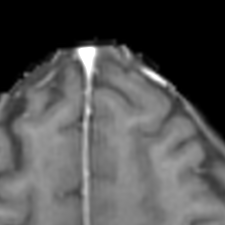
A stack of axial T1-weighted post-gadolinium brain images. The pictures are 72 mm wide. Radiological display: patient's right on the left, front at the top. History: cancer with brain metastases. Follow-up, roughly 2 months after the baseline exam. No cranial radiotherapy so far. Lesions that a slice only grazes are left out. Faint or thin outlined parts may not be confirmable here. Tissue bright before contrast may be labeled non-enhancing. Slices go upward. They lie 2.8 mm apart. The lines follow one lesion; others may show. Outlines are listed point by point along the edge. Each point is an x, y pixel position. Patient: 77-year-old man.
Slice 1: the lesion has no outline here.
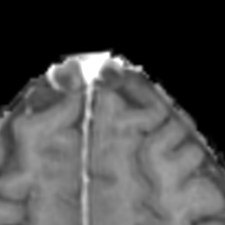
Slice 2: 28 mm from end to end in three parts, parts at outline 51,65 67,66 66,69 58,70 55,73 55,79 59,84 58,89 55,89 44,76 and outline 75,75 82,80 78,88 73,86 and outline 106,51 110,51 113,56 129,61 131,69 117,70 112,65 105,65 101,57.
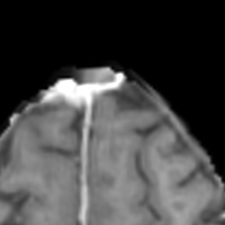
Slice 3: 29 × 10 mm, outline 101,70 122,72 127,77 127,82 120,90 109,92 96,100 87,101 84,107 72,107 64,101 57,103 40,101 42,92 48,91 59,81 70,78 90,89 92,81 99,79 98,73.
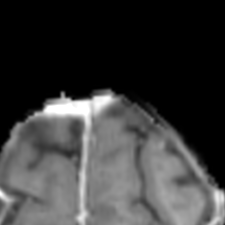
Slice 4: 25 × 10 mm, outline 99,91 114,92 116,99 97,116 42,116 40,114 45,103 59,98 61,92 65,92 67,98 83,100.
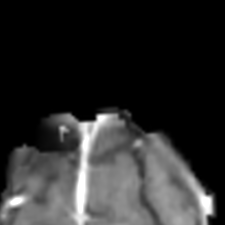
Slice 5: 19 mm long and up to 4 mm thick, outline 101,113 118,114 125,123 109,125 94,135 87,127 75,127 65,121 66,116 73,116 78,122 94,122 96,116.
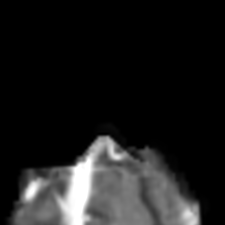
Slice 6: 11 × 5 mm, outline 102,135 109,136 109,142 98,166 94,166 89,150.
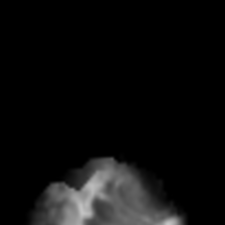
Slice 7: 14 × 6 mm, outline 105,157 109,158 109,173 105,181 105,198 101,199 97,195 100,190 89,185 89,174 92,162 98,162.
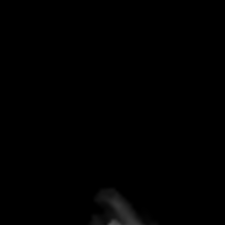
Slice 8: the lesion has no outline here.
There is a sheet-like enhancing lesion over the paramedian frontal region. It extends over 29 mm in the axial plane and 19 mm in height; volume 1.4 mL.